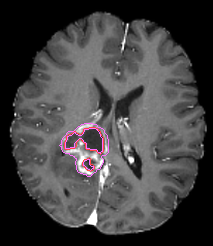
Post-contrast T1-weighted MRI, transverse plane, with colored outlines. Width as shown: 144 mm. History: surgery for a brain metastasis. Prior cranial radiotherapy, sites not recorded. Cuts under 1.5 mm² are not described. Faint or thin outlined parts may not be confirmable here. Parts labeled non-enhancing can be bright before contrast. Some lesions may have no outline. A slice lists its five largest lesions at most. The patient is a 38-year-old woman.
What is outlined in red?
Postoperative cavity in the right cerebral hemisphere, 27 × 19 mm.
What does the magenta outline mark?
Enhancing tissue at the cavity margin, 35 × 33 mm, lies in the right cerebral hemisphere.